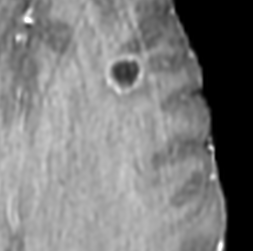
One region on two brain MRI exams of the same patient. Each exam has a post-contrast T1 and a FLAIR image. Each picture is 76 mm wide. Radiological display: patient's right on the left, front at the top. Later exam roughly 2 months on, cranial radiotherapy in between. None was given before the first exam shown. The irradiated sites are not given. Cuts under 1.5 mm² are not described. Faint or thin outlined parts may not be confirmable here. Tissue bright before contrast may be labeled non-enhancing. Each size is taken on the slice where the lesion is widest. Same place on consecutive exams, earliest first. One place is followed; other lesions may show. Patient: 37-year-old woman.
First exam: 14 × 11 mm, 0.77 mL, faint.
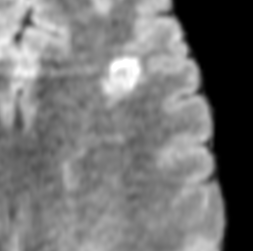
First exam, FLAIR: edema 11 × 6 mm at this level, 0.72 mL in all.
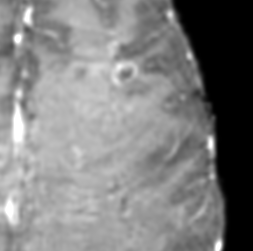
Second exam: 10 × 9 mm, 0.27 mL, faint.
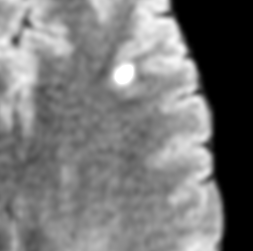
Second exam, FLAIR: edema 8 × 4 mm at this level, 0.27 mL in all.
{"lesion": "metastasis in the left frontal lobe", "second exam": "decreased from 14 to 10 mm"}